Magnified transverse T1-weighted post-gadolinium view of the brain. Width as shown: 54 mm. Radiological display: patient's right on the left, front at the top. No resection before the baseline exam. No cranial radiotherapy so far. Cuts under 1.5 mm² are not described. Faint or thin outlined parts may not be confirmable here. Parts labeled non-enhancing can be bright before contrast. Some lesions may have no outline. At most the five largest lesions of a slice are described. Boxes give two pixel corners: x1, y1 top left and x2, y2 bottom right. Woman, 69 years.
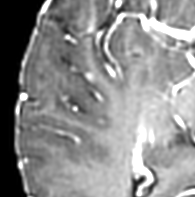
{"lesion 1": "metastasis in the right temporal lobe, 3 mm; box x1=85 y1=72 x2=95 y2=83"}